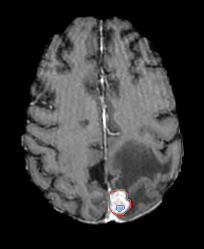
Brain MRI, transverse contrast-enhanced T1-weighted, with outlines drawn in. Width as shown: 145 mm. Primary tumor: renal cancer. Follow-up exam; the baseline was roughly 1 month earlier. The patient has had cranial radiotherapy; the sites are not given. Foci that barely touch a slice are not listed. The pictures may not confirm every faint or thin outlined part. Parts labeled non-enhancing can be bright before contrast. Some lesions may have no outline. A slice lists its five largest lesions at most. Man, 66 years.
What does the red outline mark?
There is an enhancing lesion in the left parietal lobe, measuring 18 × 17 mm. It is partly non-enhancing.
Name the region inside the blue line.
The non-enhancing core, 6 × 4 mm.